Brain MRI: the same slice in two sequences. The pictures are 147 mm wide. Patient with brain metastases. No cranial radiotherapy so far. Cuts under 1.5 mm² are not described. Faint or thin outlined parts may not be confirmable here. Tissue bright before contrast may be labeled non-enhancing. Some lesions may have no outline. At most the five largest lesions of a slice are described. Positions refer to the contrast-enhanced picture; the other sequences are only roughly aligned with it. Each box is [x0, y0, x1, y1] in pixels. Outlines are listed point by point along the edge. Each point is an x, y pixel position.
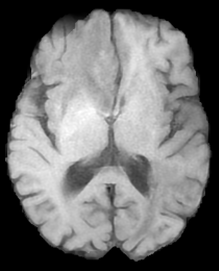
Pre-contrast T1-weighted image.
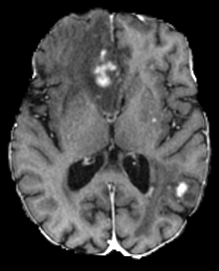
T1-weighted post-gadolinium image.
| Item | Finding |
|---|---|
| Lesion 1 | enhancing metastasis in the right cerebral hemisphere, 26 × 16 mm; outline 101,50 107,51 106,59 117,66 114,72 109,73 108,74 112,83 106,88 97,85 96,78 93,74 93,68 96,65 96,60 100,55 |
| Lesion 2 | metastasis in the left parietal lobe, 8 × 4 mm; outline 151,187 153,187 153,192 152,193 151,197 149,195 145,197 145,195 146,195 150,190 |
| Lesion 3 | lesion in the left fronto-insular region, 4 mm, faint; box [150, 65, 153, 70] |
| Lesion 4 | enhancing metastasis in the left deep gray matter, 4 mm; box [152, 118, 156, 122] |
| Lesion 5 | metastasis in the left temporoparietal region, 12 × 8 mm; outline 180,181 187,183 189,191 177,198 175,187 |